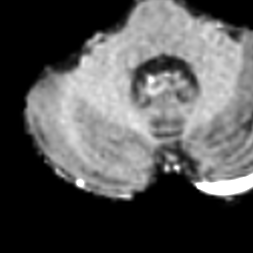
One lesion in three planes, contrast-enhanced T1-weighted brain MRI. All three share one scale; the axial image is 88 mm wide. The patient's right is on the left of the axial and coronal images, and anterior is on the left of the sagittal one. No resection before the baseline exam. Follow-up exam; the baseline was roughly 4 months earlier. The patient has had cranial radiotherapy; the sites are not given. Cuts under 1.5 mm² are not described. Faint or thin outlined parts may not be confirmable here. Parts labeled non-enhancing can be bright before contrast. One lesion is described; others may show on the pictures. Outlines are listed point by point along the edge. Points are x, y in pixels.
Axial: 7 × 7 mm, outline (150, 76) (156, 76) (159, 81) (165, 83) (162, 94) (151, 96) (146, 90).
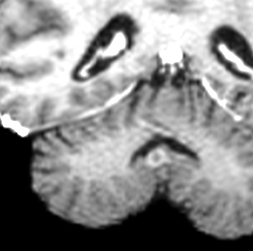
Coronal: 8 × 6 mm, outline (157, 147) (162, 147) (168, 155) (162, 165) (150, 168) (145, 164) (145, 159).
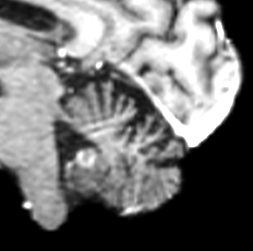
Sagittal: 8 × 7 mm, outline (85, 149) (94, 149) (96, 158) (91, 168) (81, 167) (76, 160) (76, 154).
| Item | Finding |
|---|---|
| Lesion | enhancing metastasis in the cerebellum near the midline |
| Size | 7 × 7 mm axial, 8 mm high, 0.14 mL |